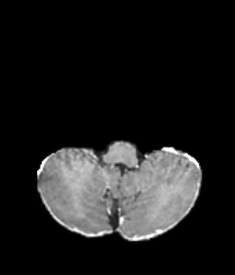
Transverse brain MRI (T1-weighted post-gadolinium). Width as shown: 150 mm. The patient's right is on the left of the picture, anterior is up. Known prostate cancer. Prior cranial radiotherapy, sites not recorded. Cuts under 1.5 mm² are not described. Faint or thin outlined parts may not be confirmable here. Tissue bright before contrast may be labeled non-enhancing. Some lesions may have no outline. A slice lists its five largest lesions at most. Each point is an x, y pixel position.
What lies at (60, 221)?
A sheet-like enhancing lesion, 48 mm from end to end in two parts, lies over the right cerebellar hemisphere.
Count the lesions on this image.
Three: 3 mm at the surface of the right cerebellar hemisphere, 48 mm from end to end in two parts over the right cerebellar hemisphere and 58 mm long and up to 4 mm thick over the left cerebellar hemisphere.